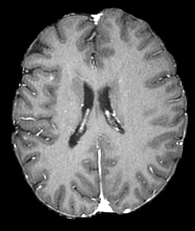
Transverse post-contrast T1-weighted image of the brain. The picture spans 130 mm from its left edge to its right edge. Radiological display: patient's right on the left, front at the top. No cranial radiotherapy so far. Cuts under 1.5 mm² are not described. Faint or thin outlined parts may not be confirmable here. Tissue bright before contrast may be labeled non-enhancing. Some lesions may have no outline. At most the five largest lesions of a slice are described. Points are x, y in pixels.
- An enhancing nodule, 4 mm, lies in the right temporoparietal region. In the picture: (24, 137).
- In the right frontal lobe there is an enhancing metastasis, 4 mm. Position: (51, 77).
- A lesion, 5 × 4 mm, lies in the right cerebral hemisphere. Its enhancement is faint at this level. Location in the picture: (55, 131).